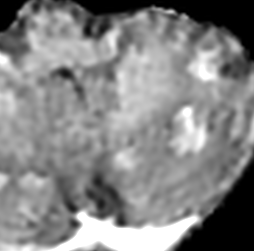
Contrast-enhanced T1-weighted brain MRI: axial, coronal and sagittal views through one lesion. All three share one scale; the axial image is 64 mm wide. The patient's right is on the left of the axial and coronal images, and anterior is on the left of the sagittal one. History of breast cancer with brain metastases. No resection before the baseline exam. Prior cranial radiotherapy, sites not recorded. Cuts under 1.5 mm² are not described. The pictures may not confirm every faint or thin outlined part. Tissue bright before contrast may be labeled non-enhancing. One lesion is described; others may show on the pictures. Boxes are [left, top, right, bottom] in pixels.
Axial: 13 × 10 mm, box [169, 105, 211, 155].
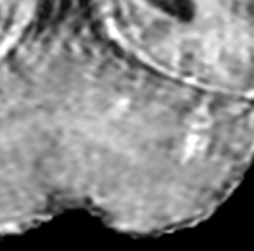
Coronal: 16 × 8 mm, box [177, 103, 214, 164].
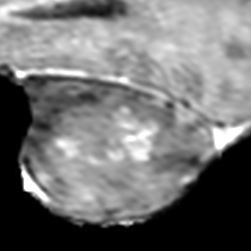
Sagittal: 15 × 15 mm, box [108, 108, 158, 164].
{"lesion": "metastasis in the left cerebellar hemisphere", "size": "13 × 10 mm axial, 16 mm high, 0.80 mL"}